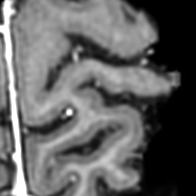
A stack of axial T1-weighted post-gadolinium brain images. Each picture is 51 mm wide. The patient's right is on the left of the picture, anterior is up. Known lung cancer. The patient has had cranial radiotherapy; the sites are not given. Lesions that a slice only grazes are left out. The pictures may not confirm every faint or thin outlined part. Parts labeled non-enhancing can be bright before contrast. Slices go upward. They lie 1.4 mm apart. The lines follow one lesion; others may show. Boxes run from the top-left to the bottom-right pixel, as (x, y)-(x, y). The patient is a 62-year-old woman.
Slice 1: the lesion has no outline here.
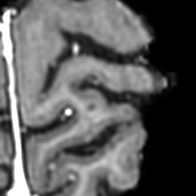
Slice 2: 3 mm, box (90, 108)-(99, 115).
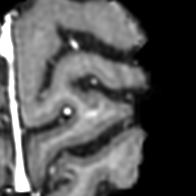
Slice 3: 2 mm, box (90, 109)-(97, 116).
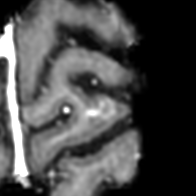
Slice 4: 8 × 4 mm in two parts, parts at box (86, 108)-(106, 118) and box (101, 100)-(114, 112).
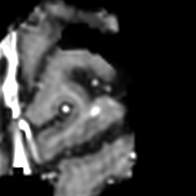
Slice 5: 7 × 2 mm in two parts, parts at box (91, 106)-(99, 116) and box (105, 100)-(114, 107).
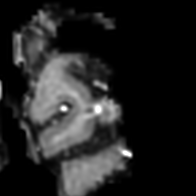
Slice 6: 6 × 5 mm in two parts, parts at box (94, 102)-(101, 113) and box (110, 101)-(117, 109).
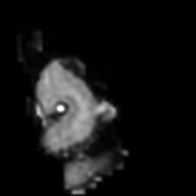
Slice 7: the lesion has no outline here.
- The images show a metastatic lesion in the left frontoparietal region.
- Overall size: 8 × 4 mm axially, 8 mm craniocaudally; volume 0.06 mL.